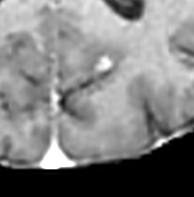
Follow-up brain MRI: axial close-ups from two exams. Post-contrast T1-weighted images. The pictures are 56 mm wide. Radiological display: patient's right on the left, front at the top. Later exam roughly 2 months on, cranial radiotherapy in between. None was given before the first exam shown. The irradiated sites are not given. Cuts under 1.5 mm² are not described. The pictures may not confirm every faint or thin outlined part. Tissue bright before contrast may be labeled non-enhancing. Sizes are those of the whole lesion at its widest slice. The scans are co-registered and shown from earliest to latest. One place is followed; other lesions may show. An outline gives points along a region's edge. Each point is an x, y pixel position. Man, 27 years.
First exam: 6 × 5 mm, 0.06 mL, outline 102,54 110,57 111,68 104,71 93,69.
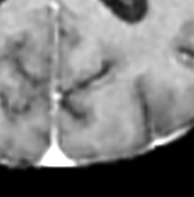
Second exam: no lesion outlined at this place.
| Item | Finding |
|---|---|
| Lesion | metastasis in the left parietal lobe |
| Second exam | is not outlined any more (6 mm before) |